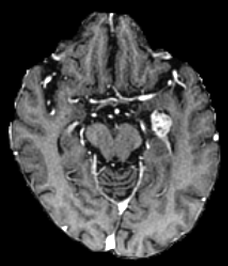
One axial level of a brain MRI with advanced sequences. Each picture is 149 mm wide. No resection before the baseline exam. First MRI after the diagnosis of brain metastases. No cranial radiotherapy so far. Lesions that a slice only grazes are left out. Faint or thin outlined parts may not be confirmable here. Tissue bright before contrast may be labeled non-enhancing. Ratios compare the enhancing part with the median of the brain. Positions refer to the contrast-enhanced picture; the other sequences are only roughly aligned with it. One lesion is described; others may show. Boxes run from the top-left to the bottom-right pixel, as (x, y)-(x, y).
Post-contrast T1-weighted image.
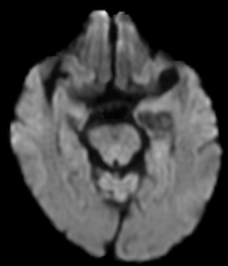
Diffusion-weighted image.
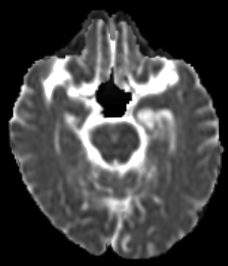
ADC map.
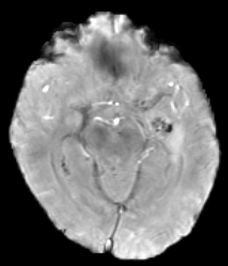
Susceptibility-weighted image.
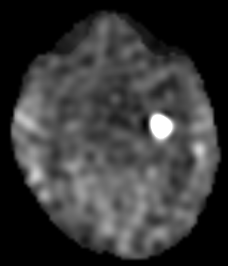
Arterial spin labeling perfusion image.
- There is a metastatic lesion in the left cerebral hemisphere, measuring 20 × 15 mm. A small part of it does not enhance. Position: box (150, 110)-(173, 139).
- The ADC of the enhancing part is about 1.7 times that of brain.
- There is no marked susceptibility signal loss in it.
- The ASL signal of the enhancing part is about 5.4 times that of brain.